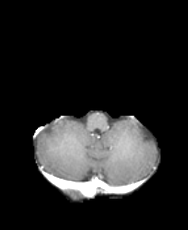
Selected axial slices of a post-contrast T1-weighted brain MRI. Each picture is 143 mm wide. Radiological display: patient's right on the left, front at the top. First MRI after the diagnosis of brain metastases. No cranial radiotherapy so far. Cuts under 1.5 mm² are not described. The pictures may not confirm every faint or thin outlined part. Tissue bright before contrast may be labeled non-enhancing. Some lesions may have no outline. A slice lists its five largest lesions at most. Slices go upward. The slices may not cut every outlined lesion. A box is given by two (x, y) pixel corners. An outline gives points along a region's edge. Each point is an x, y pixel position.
Slice 1: No lesion marked on this slice.
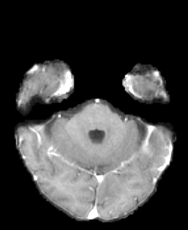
Slice 2: No metastasis recorded here.
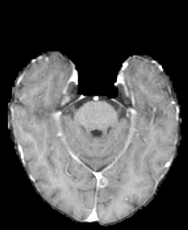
Slice 3: Metastasis near the tentorium on the left, 10 × 8 mm.
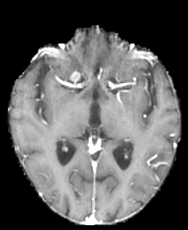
Slice 4: Enhancing nodule in the right cerebral hemisphere, 11 × 8 mm.
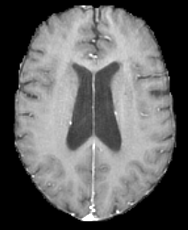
Slice 5: No metastasis is outlined at this level.
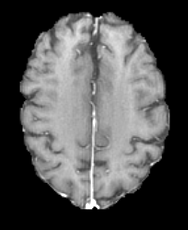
Slice 6: No metastasis is outlined at this level.
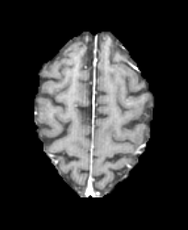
Slice 7: No metastasis is outlined at this level.
Two metastases are outlined on this exam, with a total volume of 0.78 mL. The largest by volume, 11 × 8 mm, is in the right cerebral hemisphere.